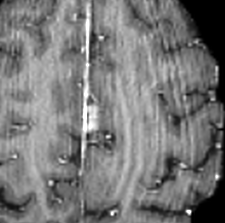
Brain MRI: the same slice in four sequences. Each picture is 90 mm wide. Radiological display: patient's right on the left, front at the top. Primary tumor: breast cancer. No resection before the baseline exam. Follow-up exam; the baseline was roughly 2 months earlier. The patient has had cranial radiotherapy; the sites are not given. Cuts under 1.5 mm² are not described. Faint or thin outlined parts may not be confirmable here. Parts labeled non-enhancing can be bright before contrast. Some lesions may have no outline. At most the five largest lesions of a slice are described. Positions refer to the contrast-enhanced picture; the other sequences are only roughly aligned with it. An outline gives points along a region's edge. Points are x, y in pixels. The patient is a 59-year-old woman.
Post-contrast T1-weighted image.
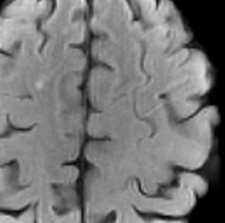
FLAIR image.
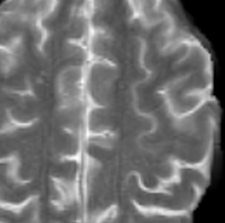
T2-weighted image.
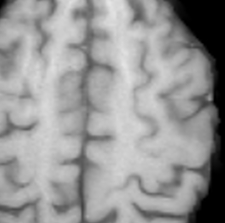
Unenhanced T1-weighted image.
{"lesion 1": "metastasis near the midline, 13 × 6 mm, no edema outlined; outline (93, 102) (99, 107) (99, 112) (96, 114) (99, 120) (99, 130) (95, 130) (88, 134) (87, 106) (91, 105)"}